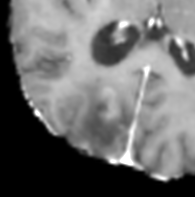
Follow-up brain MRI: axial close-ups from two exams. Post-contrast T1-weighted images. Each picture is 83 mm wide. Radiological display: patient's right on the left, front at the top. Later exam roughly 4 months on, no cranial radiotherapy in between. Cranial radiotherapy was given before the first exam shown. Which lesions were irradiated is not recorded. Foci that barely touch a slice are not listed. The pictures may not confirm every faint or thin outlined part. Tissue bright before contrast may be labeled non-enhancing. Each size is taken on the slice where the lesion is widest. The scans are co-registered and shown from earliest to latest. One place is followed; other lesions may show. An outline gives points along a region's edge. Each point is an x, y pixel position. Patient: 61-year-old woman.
First exam: 23 × 11 mm, 2.0 mL, faint, outline 104,89 114,89 119,95 120,117 117,117 115,122 106,122 102,117 102,112 108,110 108,102 102,100 102,91.
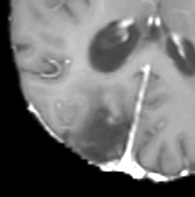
Second exam: 13 × 7 mm, 0.42 mL in two parts, faint, outline 103,95 109,96 113,100 114,104 119,108 120,115 114,120 116,123 114,124 110,124 107,122 107,119 112,115 112,114 109,112 108,108 103,104 102,102.
- Target: enhancing tissue at the cavity margin in the right parieto-occipital region.
- On the second exam, it has a volume of 0.42 mL, previously 2.0 mL.